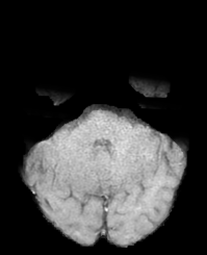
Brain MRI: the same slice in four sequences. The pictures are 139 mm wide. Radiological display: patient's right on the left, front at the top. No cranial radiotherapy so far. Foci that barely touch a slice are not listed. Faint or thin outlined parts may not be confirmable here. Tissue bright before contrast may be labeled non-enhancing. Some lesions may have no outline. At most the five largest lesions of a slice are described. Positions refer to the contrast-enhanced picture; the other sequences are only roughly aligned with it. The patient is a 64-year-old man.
Unenhanced T1-weighted image.
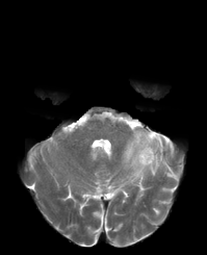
T2-weighted image.
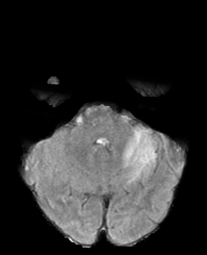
FLAIR image.
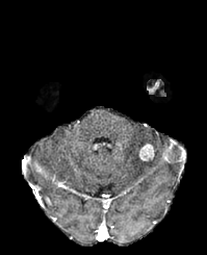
Contrast-enhanced T1-weighted image.
An enhancing metastasis in the left cerebellar hemisphere measures 13 × 11 mm. Bright T2/FLAIR signal (edema) of 39 × 23 mm surrounds it.